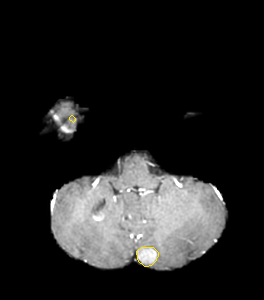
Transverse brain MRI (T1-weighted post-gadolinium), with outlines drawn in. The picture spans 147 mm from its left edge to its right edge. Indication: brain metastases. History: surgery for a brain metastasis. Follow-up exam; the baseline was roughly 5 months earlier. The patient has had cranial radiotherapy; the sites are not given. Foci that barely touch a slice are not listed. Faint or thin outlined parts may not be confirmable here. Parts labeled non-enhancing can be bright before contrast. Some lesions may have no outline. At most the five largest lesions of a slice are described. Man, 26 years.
Yellow: tumor.
Two lesions are outlined on this slice. In the right temporal lobe there is an enhancing lesion, 4 mm. An enhancing lesion in the left medial cerebellum measures 12 × 11 mm.